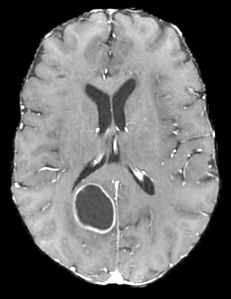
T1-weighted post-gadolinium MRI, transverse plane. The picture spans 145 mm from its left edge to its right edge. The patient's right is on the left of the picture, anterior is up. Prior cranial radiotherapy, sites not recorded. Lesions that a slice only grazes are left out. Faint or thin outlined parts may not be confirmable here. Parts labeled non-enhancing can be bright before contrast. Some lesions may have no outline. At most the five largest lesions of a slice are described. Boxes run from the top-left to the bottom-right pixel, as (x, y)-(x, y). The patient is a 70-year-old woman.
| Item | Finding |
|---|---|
| Lesion 1 | ring-enhancing metastasis in the right parieto-occipital region, 35 × 28 mm, rim-enhancing; box (73, 182)-(117, 234) |